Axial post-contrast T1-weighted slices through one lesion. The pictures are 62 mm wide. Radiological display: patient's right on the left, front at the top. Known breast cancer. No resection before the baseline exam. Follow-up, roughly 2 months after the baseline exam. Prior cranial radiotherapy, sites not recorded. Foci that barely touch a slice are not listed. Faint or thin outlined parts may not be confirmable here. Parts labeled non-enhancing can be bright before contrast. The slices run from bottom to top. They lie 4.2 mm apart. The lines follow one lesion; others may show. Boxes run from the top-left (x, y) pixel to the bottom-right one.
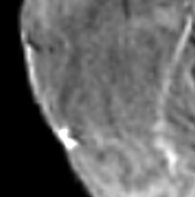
Slice 1: the lesion has no outline here.
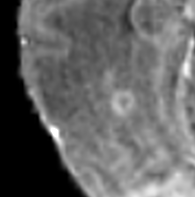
Slice 2: 8 × 8 mm, box (112, 92) to (134, 114).
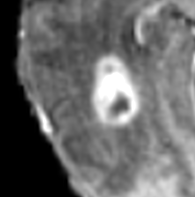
Slice 3: 23 × 16 mm, with a non-enhancing core, box (94, 57) to (141, 125).
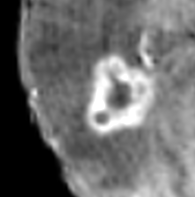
Slice 4: 27 × 21 mm, with a non-enhancing core, box (87, 52) to (154, 136).
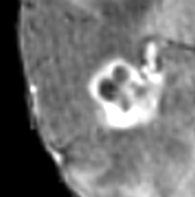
Slice 5: 24 × 23 mm, with a non-enhancing core, box (87, 57) to (161, 130).
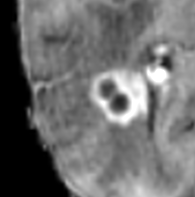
Slice 6: 21 × 19 mm, with a non-enhancing core, box (90, 65) to (150, 125).
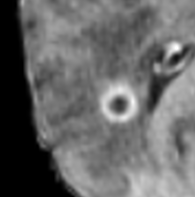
Slice 7: 17 × 15 mm, with a non-enhancing core, box (101, 79) to (147, 123).
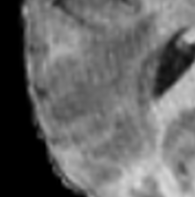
Slice 8: the lesion has no outline here.
The images show an enhancing mass in the right temporoparietal region. Overall size: 27 × 21 mm axially, 27 mm craniocaudally; volume 6.4 mL. The non-enhancing core makes up 21% of its volume.